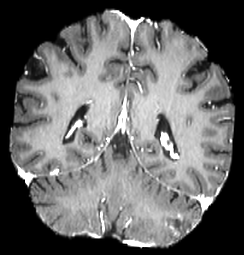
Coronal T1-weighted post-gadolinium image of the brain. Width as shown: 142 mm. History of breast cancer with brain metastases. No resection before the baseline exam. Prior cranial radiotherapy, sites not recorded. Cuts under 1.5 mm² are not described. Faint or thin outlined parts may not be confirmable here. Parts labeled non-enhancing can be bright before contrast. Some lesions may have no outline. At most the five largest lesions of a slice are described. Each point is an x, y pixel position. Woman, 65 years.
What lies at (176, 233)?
Enhancement along the surgical cavity, 13 × 11 mm in three parts, lies in the left cerebellar hemisphere.